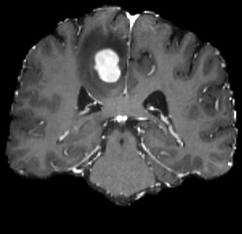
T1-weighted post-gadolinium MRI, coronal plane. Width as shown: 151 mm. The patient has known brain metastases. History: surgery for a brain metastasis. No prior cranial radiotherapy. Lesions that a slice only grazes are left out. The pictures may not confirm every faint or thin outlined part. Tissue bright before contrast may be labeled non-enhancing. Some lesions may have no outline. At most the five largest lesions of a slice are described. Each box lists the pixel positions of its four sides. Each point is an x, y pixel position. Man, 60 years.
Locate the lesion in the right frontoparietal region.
Box left=93, top=48, right=120, bottom=83.
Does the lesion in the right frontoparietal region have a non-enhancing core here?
No non-enhancing core is outlined in it.